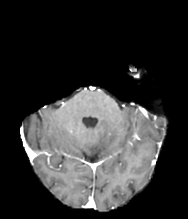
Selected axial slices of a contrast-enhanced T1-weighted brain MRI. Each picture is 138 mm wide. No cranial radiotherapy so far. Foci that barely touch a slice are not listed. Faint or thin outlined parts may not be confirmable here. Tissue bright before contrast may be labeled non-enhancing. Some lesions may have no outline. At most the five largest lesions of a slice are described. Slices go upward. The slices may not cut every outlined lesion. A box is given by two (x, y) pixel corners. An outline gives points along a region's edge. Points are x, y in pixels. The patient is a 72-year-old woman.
Slice 1: No lesion marked on this slice.
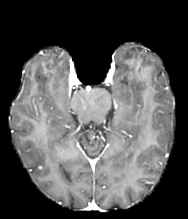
Slice 2: Enhancing nodule in the right temporo-occipital region, 4 mm, box (38, 165)-(42, 170).
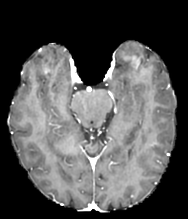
Slice 3: Enhancing lesion in the left parieto-occipital region, 3 mm, box (131, 195)-(134, 198).
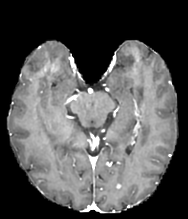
Slice 4: Enhancing metastasis in the left parieto-occipital region, 5 × 4 mm, outline (117, 184) (122, 184) (122, 188) (117, 189) (116, 188).
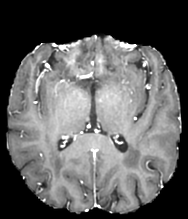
Slice 5: No metastasis is outlined at this level.
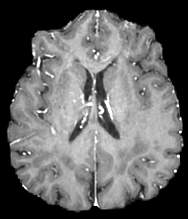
Slice 6: No metastasis recorded here.
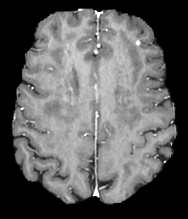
Slice 7: Enhancing nodule in the left frontal lobe, 5 × 5 mm, outline (136, 40) (141, 41) (140, 46) (135, 45).
The exam shows four outlined metastases, 0.14 mL in all. The largest by volume lies in the left parieto-occipital region and measures 5 × 4 mm.